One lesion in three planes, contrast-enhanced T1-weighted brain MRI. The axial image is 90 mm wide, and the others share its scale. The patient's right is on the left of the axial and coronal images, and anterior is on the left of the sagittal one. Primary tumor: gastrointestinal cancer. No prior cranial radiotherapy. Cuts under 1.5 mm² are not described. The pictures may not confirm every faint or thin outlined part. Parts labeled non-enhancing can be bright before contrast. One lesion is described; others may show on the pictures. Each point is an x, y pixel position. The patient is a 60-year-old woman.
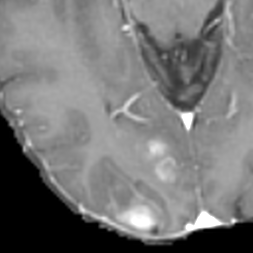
Axial: 22 × 13 mm, (139, 217).
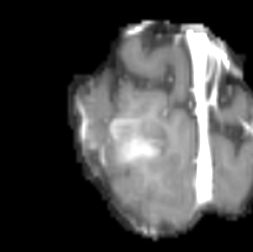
Coronal: 22 × 17 mm, (130, 147).
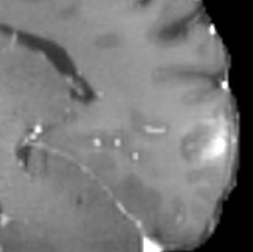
Sagittal: 22 × 18 mm in two parts, parts at (186, 129) and (212, 149).
Findings: There is a metastatic lesion in the right parieto-occipital region. It measures 22 × 13 mm in the axial plane and 20 mm in total height, with a volume of 2.2 mL. The part labeled non-enhancing makes up 58% of its volume.